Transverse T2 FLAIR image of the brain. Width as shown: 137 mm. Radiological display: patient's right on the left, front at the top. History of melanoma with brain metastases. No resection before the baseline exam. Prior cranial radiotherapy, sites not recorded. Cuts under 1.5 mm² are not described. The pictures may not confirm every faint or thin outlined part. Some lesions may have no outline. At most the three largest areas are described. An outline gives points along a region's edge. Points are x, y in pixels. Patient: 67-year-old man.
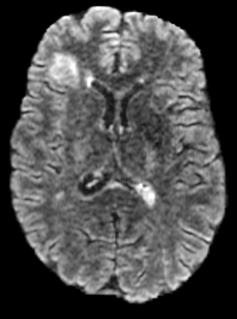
- Edema of 24 × 20 mm is seen at this level, with no outlined lesion in it. Extent of the bright signal: outline 58,52 69,53 78,59 81,70 78,88 58,85 47,76 48,65 53,55.